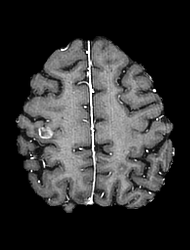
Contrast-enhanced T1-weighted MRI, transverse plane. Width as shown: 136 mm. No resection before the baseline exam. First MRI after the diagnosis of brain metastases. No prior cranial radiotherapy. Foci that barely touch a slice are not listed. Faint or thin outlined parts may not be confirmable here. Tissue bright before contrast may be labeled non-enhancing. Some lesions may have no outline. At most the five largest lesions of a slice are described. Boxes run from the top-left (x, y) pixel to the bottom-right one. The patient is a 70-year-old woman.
- Two lesions are outlined on this slice.
- An enhancing nodule in the right frontoparietal region measures 12 × 10 mm. A non-enhancing core lies within it. In the picture: box (38, 126) to (53, 140).
- There is an enhancing nodule in the right parieto-occipital region, measuring 2 mm. In the picture: box (85, 201) to (87, 203).